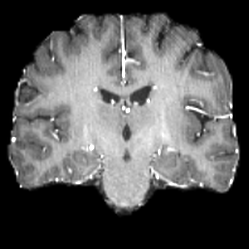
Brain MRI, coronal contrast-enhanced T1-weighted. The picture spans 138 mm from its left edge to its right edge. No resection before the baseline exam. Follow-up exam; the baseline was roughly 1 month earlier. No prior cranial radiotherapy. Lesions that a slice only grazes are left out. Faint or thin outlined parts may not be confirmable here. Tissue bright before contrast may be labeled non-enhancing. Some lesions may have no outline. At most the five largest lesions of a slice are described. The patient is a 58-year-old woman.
- An enhancing metastasis, 8 × 8 mm, lies near the midline.